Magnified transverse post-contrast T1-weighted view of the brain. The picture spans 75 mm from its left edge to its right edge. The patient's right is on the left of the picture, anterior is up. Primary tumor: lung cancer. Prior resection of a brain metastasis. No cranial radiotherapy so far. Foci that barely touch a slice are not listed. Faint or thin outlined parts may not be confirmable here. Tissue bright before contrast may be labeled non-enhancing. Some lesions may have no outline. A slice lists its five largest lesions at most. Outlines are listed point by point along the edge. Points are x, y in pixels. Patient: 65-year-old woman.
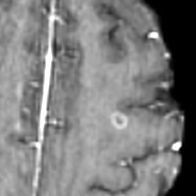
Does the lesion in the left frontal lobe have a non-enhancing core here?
Yes, a non-enhancing core is outlined in it.
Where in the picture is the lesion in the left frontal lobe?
Outline 118,111 129,118 127,129 115,129 111,125 111,113.